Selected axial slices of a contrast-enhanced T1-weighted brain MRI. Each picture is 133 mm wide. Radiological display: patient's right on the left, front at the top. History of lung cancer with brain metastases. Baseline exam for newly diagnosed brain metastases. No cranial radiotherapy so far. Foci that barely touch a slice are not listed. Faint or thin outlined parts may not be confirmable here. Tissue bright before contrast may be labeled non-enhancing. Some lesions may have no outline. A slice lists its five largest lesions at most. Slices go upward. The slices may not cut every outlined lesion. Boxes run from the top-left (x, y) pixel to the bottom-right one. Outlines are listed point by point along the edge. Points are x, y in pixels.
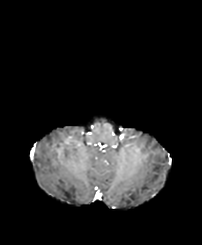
Slice 1: No lesion marked on this slice.
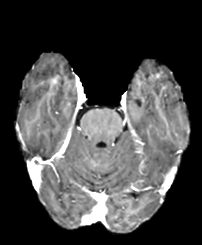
Slice 2: No metastasis recorded here.
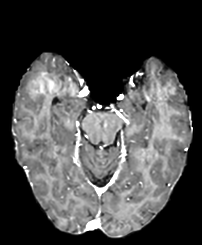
Slice 3: Enhancing nodule near the tentorium on the right, 2 mm, box (70, 217) to (73, 220).
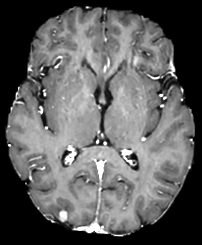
Slice 4: Enhancing nodule in the right parieto-occipital region, 9 × 7 mm, outline 61,209 65,209 68,213 68,219 66,222 61,222 59,220 59,212.
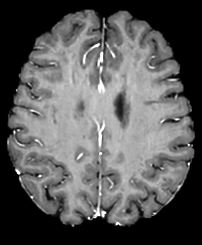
Slice 5: No metastasis recorded here.
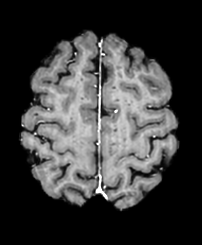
Slice 6: No metastasis is outlined at this level.
Number of metastases: two; total tumor volume 0.22 mL. The largest by volume lies in the right parieto-occipital region and measures 9 × 7 mm.